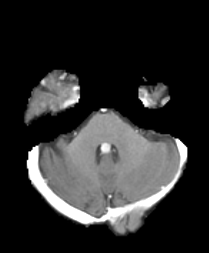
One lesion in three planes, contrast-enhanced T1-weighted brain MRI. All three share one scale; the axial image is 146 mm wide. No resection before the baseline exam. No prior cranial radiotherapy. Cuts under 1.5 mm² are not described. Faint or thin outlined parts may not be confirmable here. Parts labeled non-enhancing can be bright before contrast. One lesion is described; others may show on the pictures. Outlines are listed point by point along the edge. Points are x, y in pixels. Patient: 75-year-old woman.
Axial: 9 × 9 mm, outline 105,142 111,145 110,153 101,153 101,143.
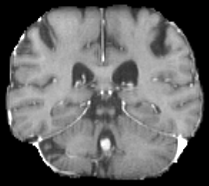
Coronal: 10 × 9 mm, outline 103,138 110,138 111,146 109,150 101,149 100,140 102,140.
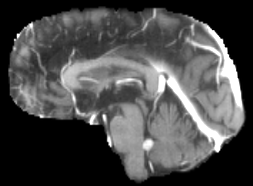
Sagittal: 10 × 9 mm, outline 145,138 151,138 154,142 151,150 144,150 141,147 141,143 144,141.
{"lesion": "enhancing lesion near the midline", "size": "9 × 9 mm axial, 8 mm high, 0.27 mL"}